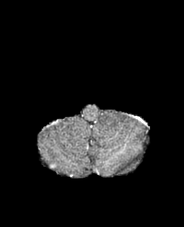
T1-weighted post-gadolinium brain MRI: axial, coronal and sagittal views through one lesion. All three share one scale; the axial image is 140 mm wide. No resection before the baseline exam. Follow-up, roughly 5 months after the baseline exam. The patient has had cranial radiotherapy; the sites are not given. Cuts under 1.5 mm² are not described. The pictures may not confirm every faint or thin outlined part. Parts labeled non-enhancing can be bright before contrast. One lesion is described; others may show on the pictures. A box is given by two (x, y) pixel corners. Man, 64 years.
Axial: 5 mm, box (50, 164)-(56, 169).
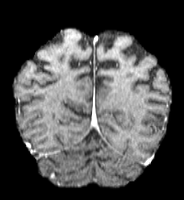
Coronal: 6 × 5 mm, box (50, 172)-(56, 179).
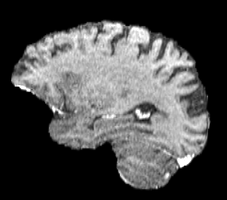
Sagittal: 6 × 5 mm, box (164, 172)-(170, 179).
- The images show a metastasis in the right cerebellar hemisphere.
- Overall size: 5 mm axially, 5 mm craniocaudally; volume 0.06 mL.